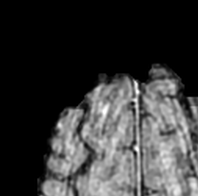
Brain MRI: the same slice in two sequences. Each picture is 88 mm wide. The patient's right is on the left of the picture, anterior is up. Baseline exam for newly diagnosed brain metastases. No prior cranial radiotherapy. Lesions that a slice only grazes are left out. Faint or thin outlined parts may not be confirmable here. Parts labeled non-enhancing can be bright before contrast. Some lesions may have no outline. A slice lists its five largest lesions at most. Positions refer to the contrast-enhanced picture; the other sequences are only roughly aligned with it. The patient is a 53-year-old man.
T1-weighted post-gadolinium image.
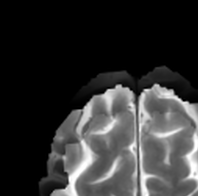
T2-weighted image.
In the right frontal region there is an enhancing metastasis, 2 mm. An enhancing lesion, 8 × 6 mm, lies in the right frontal lobe.